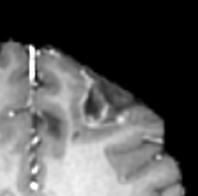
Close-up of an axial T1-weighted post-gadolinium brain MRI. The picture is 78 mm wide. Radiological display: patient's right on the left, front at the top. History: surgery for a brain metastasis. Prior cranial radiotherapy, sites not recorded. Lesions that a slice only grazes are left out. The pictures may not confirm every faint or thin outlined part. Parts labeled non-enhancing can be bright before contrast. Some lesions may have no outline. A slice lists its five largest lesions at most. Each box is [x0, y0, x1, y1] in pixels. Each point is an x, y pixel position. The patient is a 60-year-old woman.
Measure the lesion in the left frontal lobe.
About 3 mm.
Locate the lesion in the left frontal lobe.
Box [89, 124, 97, 126].
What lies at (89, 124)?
There is enhancement along the surgical cavity in the left frontal lobe, measuring 3 mm.